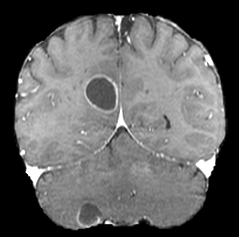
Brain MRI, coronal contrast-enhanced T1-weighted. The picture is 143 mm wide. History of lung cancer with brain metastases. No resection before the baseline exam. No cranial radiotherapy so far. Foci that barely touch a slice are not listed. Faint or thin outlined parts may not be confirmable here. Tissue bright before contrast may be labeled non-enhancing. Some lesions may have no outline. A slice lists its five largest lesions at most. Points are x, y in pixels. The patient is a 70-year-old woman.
This slice shows two metastases. There is a ring-enhancing lesion in the right cerebellar hemisphere, measuring 17 × 15 mm. A rim of enhancement surrounds a non-enhancing core. Position: (88, 215). A ring-enhancing metastasis, 25 × 21 mm, lies in the right parietal lobe. It enhances as a rim around a non-enhancing center. In the picture: (100, 91).